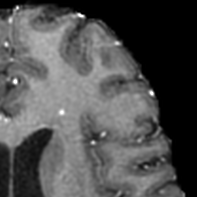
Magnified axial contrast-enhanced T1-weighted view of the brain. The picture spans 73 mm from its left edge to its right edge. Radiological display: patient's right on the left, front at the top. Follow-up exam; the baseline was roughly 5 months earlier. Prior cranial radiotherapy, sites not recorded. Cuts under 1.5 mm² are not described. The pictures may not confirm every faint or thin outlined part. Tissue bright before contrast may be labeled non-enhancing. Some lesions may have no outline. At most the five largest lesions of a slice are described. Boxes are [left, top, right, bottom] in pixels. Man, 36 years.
In the left fronto-insular region there is an enhancing lesion, 4 mm. In the picture: box [57, 108, 66, 117].